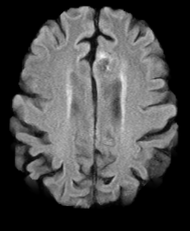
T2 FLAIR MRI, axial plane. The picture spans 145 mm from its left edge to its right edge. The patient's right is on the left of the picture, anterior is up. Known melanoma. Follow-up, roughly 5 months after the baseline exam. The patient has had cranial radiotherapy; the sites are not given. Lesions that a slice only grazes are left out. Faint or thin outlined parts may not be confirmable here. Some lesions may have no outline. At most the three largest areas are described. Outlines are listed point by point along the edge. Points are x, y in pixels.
Findings: A lesion of 23 × 16 mm in the left frontal lobe has surrounding bright signal, in keeping with edema, over 30 × 22 mm. Extent of the bright signal: outline (101, 51) (107, 52) (108, 54) (115, 54) (127, 62) (126, 79) (123, 82) (117, 78) (115, 80) (108, 80) (113, 76) (120, 66) (119, 63) (108, 61) (106, 59) (100, 61) (96, 65) (95, 69) (93, 68) (93, 64) (97, 59) (98, 52).
Impression: Perilesional edema.